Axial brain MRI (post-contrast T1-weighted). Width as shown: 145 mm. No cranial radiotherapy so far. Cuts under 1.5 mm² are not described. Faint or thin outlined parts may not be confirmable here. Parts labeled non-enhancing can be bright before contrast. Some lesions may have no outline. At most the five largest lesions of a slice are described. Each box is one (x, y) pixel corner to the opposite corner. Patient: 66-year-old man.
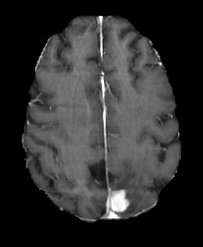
A metastasis in the left parietal lobe measures 18 × 16 mm. In the picture: box (109, 189) to (130, 213).